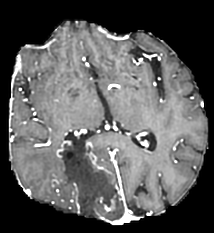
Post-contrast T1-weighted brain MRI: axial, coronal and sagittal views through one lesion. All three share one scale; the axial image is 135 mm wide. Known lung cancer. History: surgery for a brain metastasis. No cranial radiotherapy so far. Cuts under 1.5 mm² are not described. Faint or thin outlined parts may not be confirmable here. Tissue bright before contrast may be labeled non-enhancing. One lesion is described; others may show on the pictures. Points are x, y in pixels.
Axial: 14 mm long and up to 4 mm thick, (88, 145).
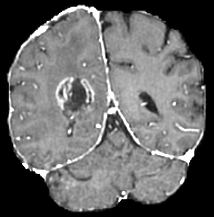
Coronal: 20 mm long and up to 5 mm thick, (87, 87).
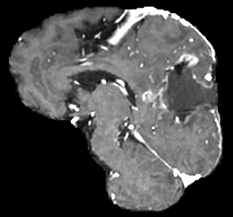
Sagittal: 21 × 12 mm in two parts, parts at (148, 97) and (162, 80).
The images show enhancing tissue at the cavity margin in the right cerebral hemisphere. It extends over 14 mm in the axial plane and 21 mm in height; volume 0.50 mL.